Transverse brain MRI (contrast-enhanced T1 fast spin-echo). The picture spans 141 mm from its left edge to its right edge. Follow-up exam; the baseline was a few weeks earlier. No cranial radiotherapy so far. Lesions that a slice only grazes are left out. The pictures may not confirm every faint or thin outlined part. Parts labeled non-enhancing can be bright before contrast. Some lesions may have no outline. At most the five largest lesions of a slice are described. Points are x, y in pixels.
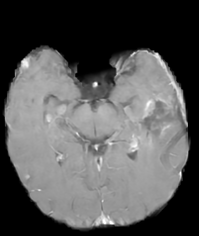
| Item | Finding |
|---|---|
| Cavity | in the left temporal lobe, 26 × 14 mm; parts at (152, 116) and (180, 111) |
| Lesion 1 | faint lesion in the right cerebral hemisphere, 6 × 5 mm; (49, 114) |
| Lesion 2 | enhancing tissue at the cavity margin in the left cerebral hemisphere, 19 × 12 mm in three parts, faint; parts at (149, 102) and (161, 97) and (167, 104) |
| Lesion 3 | enhancing tissue at the cavity margin in the left temporal lobe, 9 × 6 mm, faint; (148, 138) |